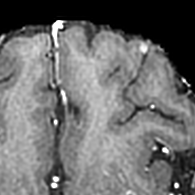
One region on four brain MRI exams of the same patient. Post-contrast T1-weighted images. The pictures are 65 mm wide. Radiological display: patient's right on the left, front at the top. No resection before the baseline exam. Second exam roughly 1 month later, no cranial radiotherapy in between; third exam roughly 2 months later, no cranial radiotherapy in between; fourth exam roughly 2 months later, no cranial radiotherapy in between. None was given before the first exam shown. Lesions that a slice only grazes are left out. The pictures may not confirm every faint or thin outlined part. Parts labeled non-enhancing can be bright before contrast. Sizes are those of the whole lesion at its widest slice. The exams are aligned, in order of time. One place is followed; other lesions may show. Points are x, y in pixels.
First exam: 4 mm, 0.01 mL, (143, 48).
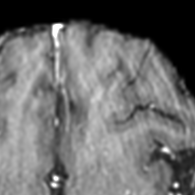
Second exam: no lesion outlined at this place.
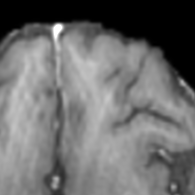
Third exam: no lesion outlined at this place.
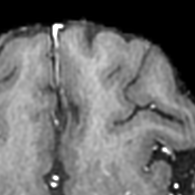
Fourth exam: no lesion outlined at this place.
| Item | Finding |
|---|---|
| Lesion | lesion in the left frontal lobe |
| Second exam | has no outline now; it measured 4 mm |
| Third exam | still has no outline |
| Fourth exam | still has no outline |